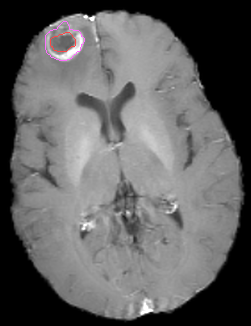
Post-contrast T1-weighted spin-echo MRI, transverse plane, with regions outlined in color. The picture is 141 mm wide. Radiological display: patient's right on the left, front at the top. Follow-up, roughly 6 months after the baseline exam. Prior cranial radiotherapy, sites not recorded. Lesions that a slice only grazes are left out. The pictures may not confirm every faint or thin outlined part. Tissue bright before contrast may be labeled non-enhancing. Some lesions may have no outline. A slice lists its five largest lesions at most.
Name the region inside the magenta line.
A centrally non-enhancing metastasis, 22 × 21 mm, lies in the right frontal lobe. A rim of enhancement surrounds a non-enhancing core.
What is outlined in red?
The non-enhancing core, 14 × 12 mm.